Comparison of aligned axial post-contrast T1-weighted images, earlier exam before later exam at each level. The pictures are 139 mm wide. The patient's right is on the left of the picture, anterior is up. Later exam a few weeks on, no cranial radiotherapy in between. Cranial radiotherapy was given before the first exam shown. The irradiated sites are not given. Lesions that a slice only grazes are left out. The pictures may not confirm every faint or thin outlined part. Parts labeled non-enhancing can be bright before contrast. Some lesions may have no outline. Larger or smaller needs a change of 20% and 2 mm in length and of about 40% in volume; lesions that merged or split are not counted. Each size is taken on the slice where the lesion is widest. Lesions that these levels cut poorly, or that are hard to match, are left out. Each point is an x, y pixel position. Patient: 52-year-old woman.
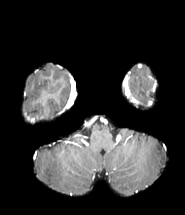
Level 1, earlier: lesion in the left temporal region, 5 mm, (139, 65).
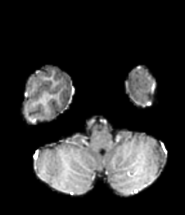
Level 1, later: the lesion in the left temporal region measures 4 mm, previously 5 mm (volume 0.03 to 0.01 mL), (138, 67).
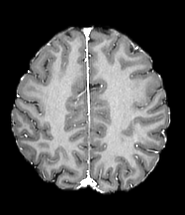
Level 2, earlier: lesion in the left frontoparietal region, 3 mm, faint, (145, 103).
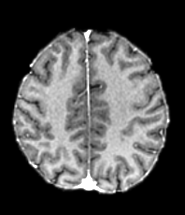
Level 2, later: the lesion in the left frontoparietal region has no outline now; it measured 3 mm.
Findings: Among the lesions described: one no longer outlined.